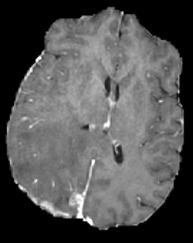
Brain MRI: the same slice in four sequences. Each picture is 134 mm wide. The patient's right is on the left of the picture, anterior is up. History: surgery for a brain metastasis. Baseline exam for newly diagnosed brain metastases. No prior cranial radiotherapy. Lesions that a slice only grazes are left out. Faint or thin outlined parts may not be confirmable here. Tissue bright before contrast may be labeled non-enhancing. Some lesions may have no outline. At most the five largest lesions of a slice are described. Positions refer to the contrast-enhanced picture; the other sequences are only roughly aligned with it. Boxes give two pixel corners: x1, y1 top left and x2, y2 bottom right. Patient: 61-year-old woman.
Post-contrast T1-weighted image.
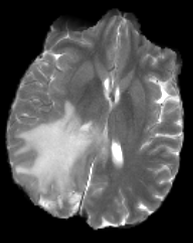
T2-weighted image.
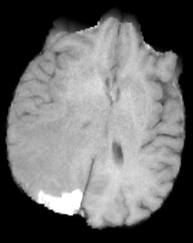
Unenhanced T1-weighted image.
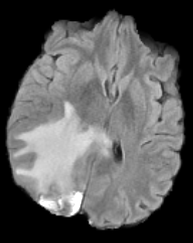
FLAIR image.
Postoperative cavity in the right parieto-occipital region, 31 × 18 mm. T2/FLAIR-bright signal of 71 × 61 mm, edema or treatment change, borders it. Position: box x1=38 y1=189 x2=82 y2=215.